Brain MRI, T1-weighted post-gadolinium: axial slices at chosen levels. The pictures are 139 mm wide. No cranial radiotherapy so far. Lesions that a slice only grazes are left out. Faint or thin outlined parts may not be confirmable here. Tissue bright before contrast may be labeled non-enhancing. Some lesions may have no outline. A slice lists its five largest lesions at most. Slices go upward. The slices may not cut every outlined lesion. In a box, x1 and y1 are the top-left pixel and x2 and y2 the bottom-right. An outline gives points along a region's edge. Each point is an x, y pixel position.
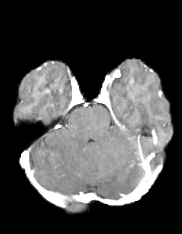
Slice 1: No lesion marked on this slice.
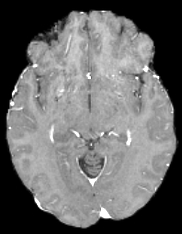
Slice 2: No metastasis recorded here.
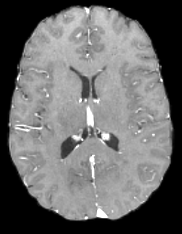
Slice 3: No lesion marked on this slice.
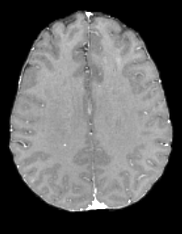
Slice 4: Poorly enhancing lesion in the right parietal lobe, 4 mm, box x1=30 y1=178 x2=34 y2=183.
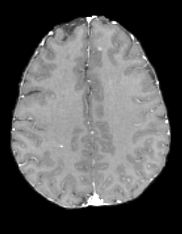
Slice 5: Faint lesion in the left frontal lobe, 5 mm, box x1=98 y1=46 x2=103 y2=50.
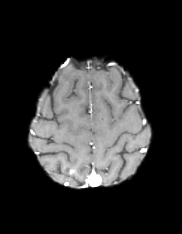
Slice 6: Centrally non-enhancing metastasis in the right parietal lobe, 10 × 5 mm.
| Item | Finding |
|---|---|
| Metastases | 3, total 0.18 mL |
| Largest by volume | 10 × 5 mm in the right parietal lobe |